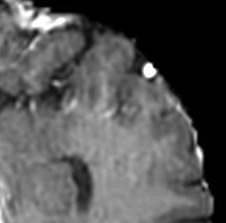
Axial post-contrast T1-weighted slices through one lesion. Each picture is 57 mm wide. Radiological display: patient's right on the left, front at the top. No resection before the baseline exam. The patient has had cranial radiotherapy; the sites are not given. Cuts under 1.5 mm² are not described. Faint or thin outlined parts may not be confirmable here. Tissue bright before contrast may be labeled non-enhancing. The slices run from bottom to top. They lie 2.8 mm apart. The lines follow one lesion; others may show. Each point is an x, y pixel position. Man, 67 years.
Slice 1: the lesion has no outline here.
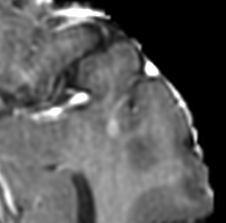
Slice 2: 5 mm, (113, 127).
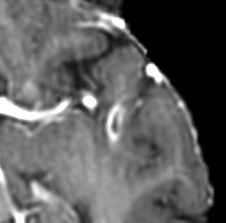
Slice 3: 13 × 6 mm, (118, 119).
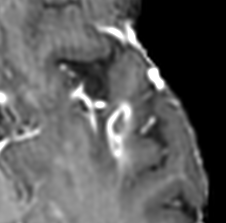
Slice 4: 16 × 7 mm, (119, 125).
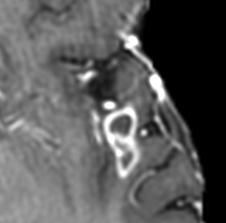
Slice 5: 20 × 11 mm, with a non-enhancing core, (119, 128).
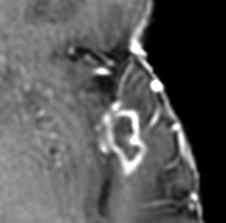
Slice 6: 17 × 11 mm, with a non-enhancing core, (122, 128).
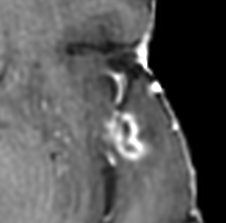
Slice 7: 14 × 11 mm, (124, 131).
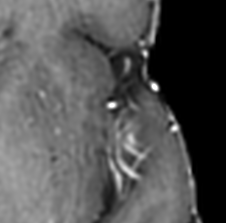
Slice 8: 2 mm, (131, 138).
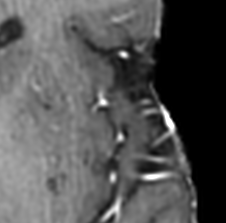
Slice 9: the lesion has no outline here.
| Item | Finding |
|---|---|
| Lesion | enhancement along the surgical cavity in the left temporo-insular region |
| Size | 20 mm in the axial plane and 19 mm in height, 1.5 mL |
| Non-enhancing core | 15% |